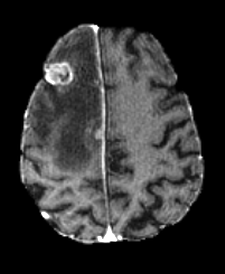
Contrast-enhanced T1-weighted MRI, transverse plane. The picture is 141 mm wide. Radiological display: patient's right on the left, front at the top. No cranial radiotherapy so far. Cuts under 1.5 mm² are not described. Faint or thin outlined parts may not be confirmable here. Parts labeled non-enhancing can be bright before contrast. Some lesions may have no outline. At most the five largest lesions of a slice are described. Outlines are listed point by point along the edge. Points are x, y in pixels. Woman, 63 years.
- This slice shows two metastases.
- A metastasis in the right frontal lobe measures 19 × 18 mm. A rim of enhancement surrounds a non-enhancing core. Location in the picture: outline 55,61 67,61 75,73 73,81 61,91 45,80 46,68.
- Near the midline there is an enhancing lesion, 9 × 5 mm. Location in the picture: outline 102,127 102,138 96,140 96,131.